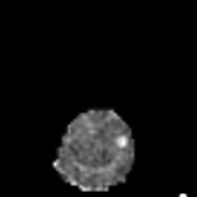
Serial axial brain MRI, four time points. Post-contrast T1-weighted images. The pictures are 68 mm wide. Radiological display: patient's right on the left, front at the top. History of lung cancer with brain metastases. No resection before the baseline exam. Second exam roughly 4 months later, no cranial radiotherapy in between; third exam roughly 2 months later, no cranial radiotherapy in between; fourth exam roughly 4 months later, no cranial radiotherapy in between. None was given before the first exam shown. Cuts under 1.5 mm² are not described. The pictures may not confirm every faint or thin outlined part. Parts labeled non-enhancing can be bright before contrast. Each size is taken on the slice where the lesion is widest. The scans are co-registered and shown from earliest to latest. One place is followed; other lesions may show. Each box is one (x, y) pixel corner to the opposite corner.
First exam: 5 × 4 mm, 0.04 mL, box (115, 137) to (129, 147).
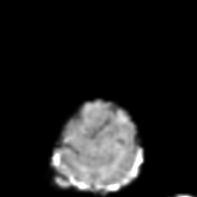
Second exam: no lesion outlined at this place.
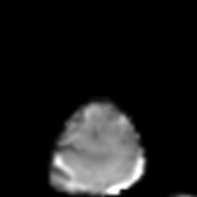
Third exam: no lesion outlined at this place.
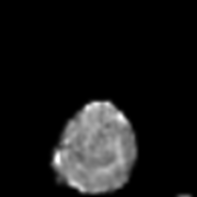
Fourth exam: no lesion outlined at this place.
A metastasis in the right temporal lobe is followed. On the second exam, it has no outline now; it measured 5 mm. On the third exam, it still has no outline. On the fourth exam, it still has no outline.